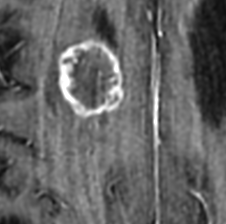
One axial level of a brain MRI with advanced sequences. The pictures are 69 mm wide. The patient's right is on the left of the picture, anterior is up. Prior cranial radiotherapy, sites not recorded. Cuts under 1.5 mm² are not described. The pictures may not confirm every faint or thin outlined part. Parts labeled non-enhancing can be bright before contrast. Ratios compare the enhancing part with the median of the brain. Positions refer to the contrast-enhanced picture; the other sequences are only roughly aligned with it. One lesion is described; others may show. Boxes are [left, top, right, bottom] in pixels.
T1-weighted post-gadolinium image.
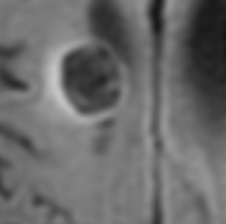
Diffusion-weighted image.
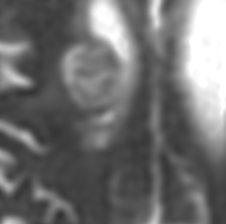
ADC map.
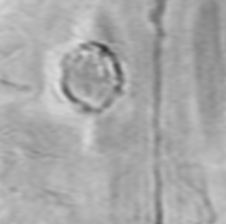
Susceptibility-weighted image.
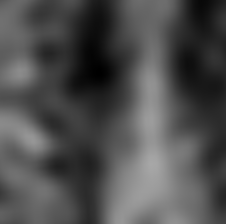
ASL perfusion image.
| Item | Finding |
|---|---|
| Lesion | ring-enhancing metastasis in the right cerebral hemisphere, 25 × 22 mm, rim-enhancing; box [57, 38, 124, 119] |
| ADC | ratio 1.4 |
| Susceptibility | no marked signal loss |
| Perfusion | ratio 0.4 |